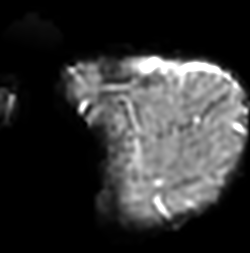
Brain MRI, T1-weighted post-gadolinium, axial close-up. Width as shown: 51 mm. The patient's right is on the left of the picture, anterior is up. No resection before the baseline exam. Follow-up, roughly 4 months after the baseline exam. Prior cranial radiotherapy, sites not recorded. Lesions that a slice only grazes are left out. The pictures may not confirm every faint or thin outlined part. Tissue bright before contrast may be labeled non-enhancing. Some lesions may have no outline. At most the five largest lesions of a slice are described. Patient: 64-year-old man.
- An enhancing nodule, 3 mm, lies in the left cerebellar hemisphere.